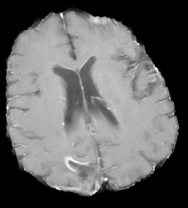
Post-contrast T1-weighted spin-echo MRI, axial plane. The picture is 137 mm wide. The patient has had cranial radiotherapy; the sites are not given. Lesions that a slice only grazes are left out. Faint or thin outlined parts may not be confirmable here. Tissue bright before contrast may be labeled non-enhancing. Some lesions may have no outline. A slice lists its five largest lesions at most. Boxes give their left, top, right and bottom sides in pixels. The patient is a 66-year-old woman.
A resection cavity of 24 × 22 mm lies in the right parieto-occipital region. Position: parts at box left=68, top=159, right=78, bottom=167 and box left=69, top=160, right=100, bottom=186. Enhancing tissue at the cavity margin, 16 mm long and up to 5 mm thick, lies in the right parieto-occipital region. Position: box left=63, top=156, right=83, bottom=173.